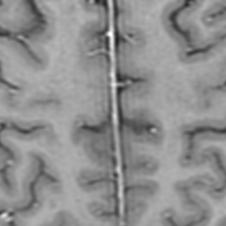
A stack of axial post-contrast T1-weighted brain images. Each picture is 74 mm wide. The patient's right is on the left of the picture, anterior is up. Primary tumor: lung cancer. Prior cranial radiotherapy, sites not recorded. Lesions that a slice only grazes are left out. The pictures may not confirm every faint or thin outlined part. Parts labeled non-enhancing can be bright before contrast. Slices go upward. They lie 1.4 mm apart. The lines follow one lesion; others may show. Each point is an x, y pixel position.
Slice 1: the lesion has no outline here.
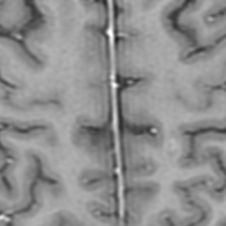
Slice 2: 3 mm, faint, (173, 142).
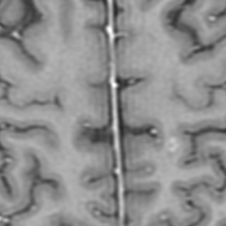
Slice 3: 5 × 5 mm, faint, (173, 144).
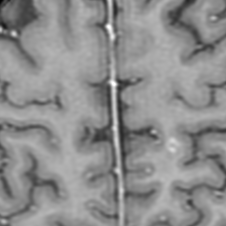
Slice 4: 6 × 6 mm, (173, 143).
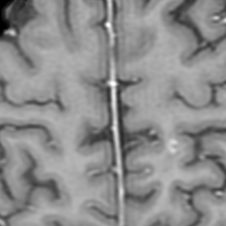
Slice 5: 5 × 4 mm, (171, 142).
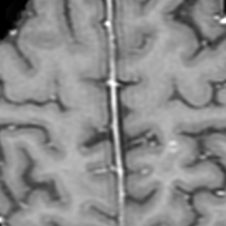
Slice 6: 5 mm, faint, (172, 145).
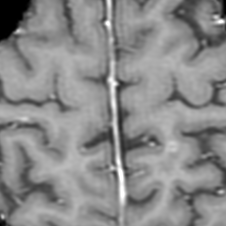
Slice 7: 4 mm, faint, (172, 145).
{"lesion": "enhancing metastasis in the left frontoparietal region", "size": "6 × 6 mm axial, 8 mm high, 0.10 mL"}